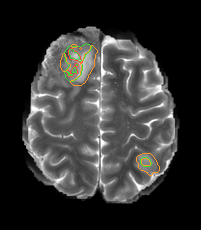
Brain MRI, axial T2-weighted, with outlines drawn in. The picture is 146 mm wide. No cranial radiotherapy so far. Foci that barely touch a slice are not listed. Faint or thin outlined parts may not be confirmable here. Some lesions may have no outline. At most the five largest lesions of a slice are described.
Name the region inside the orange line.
Edema, covering 3.8 cm² of this slice.
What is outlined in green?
In the right frontal lobe there is outlined tumor tissue, 30 mm long and up to 6 mm thick. In the left parietal lobe there is a lesion, 8 × 7 mm.
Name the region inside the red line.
Postoperative cavity in the right frontal lobe, 13 × 7 mm.